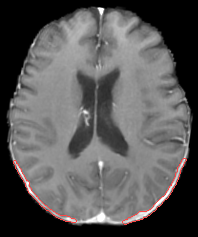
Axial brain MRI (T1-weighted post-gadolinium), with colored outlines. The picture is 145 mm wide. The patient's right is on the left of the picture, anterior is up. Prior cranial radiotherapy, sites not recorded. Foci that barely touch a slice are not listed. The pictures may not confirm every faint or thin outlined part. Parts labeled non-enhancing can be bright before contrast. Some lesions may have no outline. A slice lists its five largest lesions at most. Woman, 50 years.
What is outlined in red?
A sheet-like enhancing lesion over the right parieto-occipital region measures 64 mm long and up to 3 mm thick. Over the left cerebral hemisphere there is a thin, surface-based enhancing metastasis, 66 mm long and up to 5 mm thick.